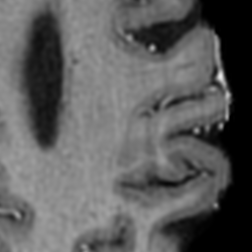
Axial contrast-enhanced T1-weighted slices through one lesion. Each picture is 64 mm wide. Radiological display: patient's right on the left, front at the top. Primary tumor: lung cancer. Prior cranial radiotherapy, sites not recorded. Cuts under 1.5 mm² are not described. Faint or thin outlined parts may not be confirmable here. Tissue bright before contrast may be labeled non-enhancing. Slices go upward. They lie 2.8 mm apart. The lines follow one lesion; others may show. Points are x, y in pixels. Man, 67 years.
Slice 1: the lesion has no outline here.
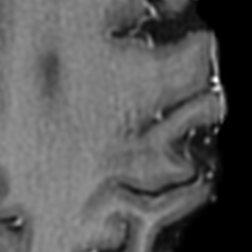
Slice 2: 4 mm, faint, (135, 163).
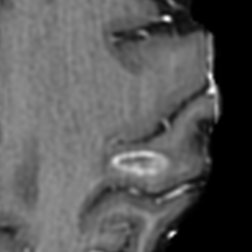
Slice 3: 15 × 8 mm, (132, 163).
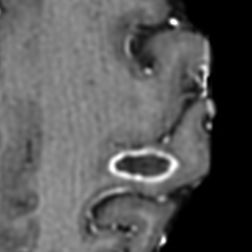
Slice 4: 18 × 11 mm, with a non-enhancing core, (141, 166).
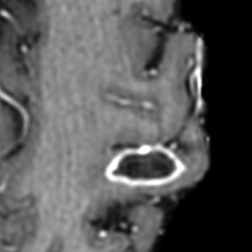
Slice 5: 21 × 12 mm, with a non-enhancing core, (152, 164).
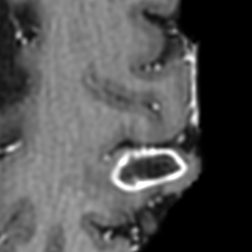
Slice 6: 20 × 12 mm, with a non-enhancing core, (137, 169).
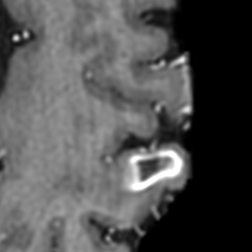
Slice 7: 17 × 12 mm, with a non-enhancing core, (142, 169).
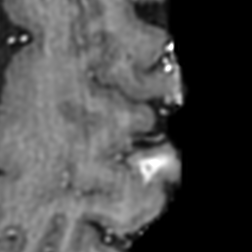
Slice 8: 12 × 10 mm, (149, 167).
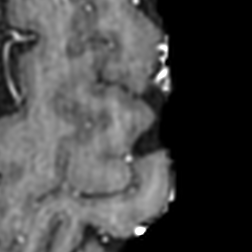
Slice 9: the lesion has no outline here.
- The images show a ring-enhancing metastasis in the left frontoparietal region.
- It measures 21 × 12 mm in the axial plane and 18 mm in total height, with a volume of 2.1 mL.
- The non-enhancing core makes up 31% of its volume.